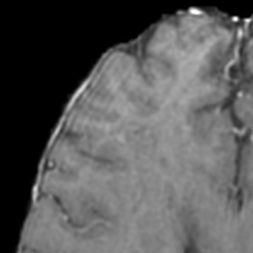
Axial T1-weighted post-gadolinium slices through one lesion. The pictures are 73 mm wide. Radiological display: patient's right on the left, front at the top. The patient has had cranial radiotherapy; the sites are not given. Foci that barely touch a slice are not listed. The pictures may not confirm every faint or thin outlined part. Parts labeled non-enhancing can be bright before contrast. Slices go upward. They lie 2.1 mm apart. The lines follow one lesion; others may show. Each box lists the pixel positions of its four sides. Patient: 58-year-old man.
Slice 1: the lesion has no outline here.
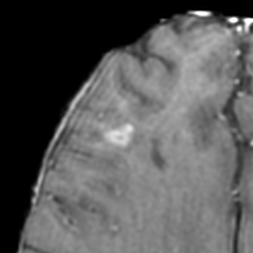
Slice 2: 9 × 7 mm, box left=104, top=123, right=135, bottom=148.
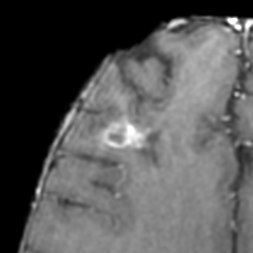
Slice 3: 15 mm long and up to 6 mm thick, box left=96, top=118, right=147, bottom=150.
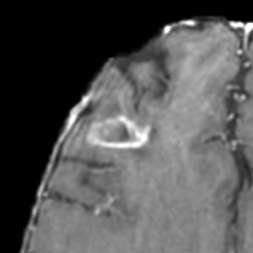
Slice 4: 18 mm long and up to 5 mm thick, box left=87, top=113, right=150, bottom=150.
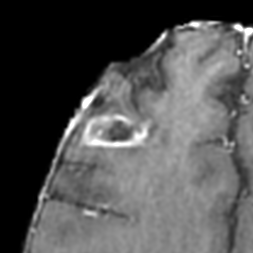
Slice 5: 20 mm long and up to 4 mm thick, box left=82, top=113, right=150, bottom=148.
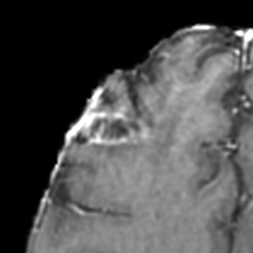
Slice 6: 16 mm long and up to 3 mm thick, box left=84, top=111, right=138, bottom=145.
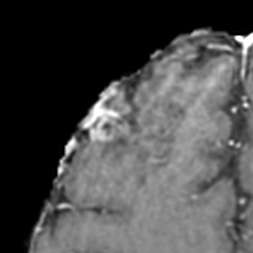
Slice 7: 14 mm long and up to 5 mm thick, box left=87, top=109, right=133, bottom=140.
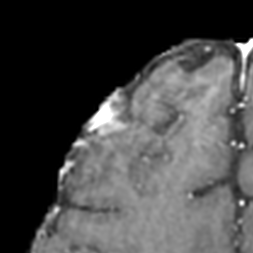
Slice 8: 10 × 7 mm, box left=91, top=113, right=126, bottom=135.
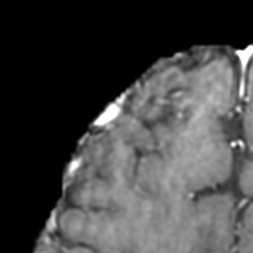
Slice 9: the lesion has no outline here.
{"lesion": "enhancement along the surgical cavity in the right frontal lobe", "size": "20 mm in the axial plane and 15 mm in height, 1.1 mL"}